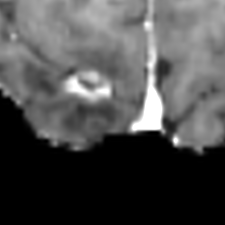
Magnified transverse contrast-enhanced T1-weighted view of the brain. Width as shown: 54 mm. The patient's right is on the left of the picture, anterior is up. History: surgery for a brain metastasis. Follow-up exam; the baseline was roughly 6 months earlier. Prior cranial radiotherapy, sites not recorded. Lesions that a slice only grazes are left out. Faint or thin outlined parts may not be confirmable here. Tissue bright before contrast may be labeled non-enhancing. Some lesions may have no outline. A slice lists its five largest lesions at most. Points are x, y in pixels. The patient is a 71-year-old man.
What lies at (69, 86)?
Enhancement along the surgical cavity over the right frontoparietal region measures 13 mm from end to end in two parts.